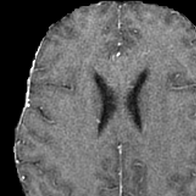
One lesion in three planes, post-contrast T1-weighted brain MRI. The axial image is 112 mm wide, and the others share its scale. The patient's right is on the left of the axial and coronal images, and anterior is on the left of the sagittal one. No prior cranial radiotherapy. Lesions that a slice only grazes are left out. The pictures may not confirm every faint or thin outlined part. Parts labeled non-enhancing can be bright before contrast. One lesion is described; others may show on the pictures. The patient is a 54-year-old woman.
Axial: 77 mm long and up to 4 mm thick.
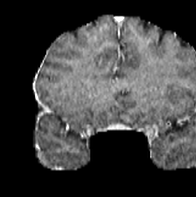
Coronal: 48 mm long and up to 5 mm thick.
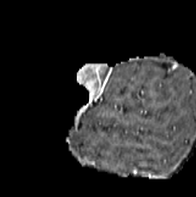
Sagittal: 57 mm from end to end in three parts.
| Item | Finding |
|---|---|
| Lesion | thin, surface-based enhancing metastasis over the right frontotemporal region |
| Size | 77 mm in the axial plane and 52 mm in height, 3.9 mL |